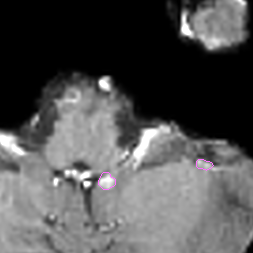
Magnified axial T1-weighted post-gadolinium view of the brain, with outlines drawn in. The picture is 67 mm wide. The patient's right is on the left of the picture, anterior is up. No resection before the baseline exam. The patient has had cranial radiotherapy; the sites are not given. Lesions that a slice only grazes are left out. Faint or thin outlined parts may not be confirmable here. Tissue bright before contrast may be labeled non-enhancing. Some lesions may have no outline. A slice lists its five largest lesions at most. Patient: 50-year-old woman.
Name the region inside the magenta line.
There is an enhancing nodule in the left posterior fossa, measuring 4 mm. An enhancing lesion, 4 mm, lies in the left cerebellar hemisphere.